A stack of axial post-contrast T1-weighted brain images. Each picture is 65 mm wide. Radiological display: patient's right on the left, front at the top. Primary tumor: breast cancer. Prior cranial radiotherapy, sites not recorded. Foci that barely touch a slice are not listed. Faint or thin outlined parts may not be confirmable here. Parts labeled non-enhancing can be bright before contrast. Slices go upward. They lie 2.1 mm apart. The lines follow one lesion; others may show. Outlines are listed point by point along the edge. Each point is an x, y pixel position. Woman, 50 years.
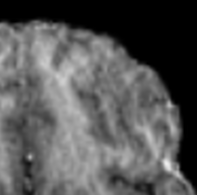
Slice 1: the lesion has no outline here.
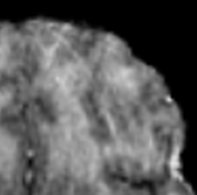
Slice 2: 13 × 10 mm, outline 110,65 130,65 137,70 137,78 141,80 141,85 137,88 134,97 116,90 113,85 107,83 107,70.
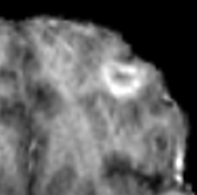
Slice 3: 17 × 14 mm, outline 106,58 142,65 147,70 148,82 136,99 121,101 103,90 99,84 99,65.
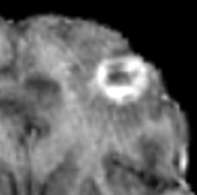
Slice 4: 20 × 18 mm, with a non-enhancing core, outline 126,52 149,65 150,85 142,98 116,105 93,84 94,71 103,57.
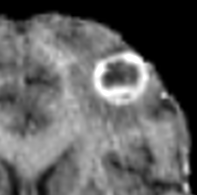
Slice 5: 20 × 18 mm, with a non-enhancing core, outline 124,49 150,65 151,85 130,106 110,106 94,92 91,73 99,59.
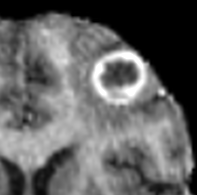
Slice 6: 20 × 19 mm, with a non-enhancing core, outline 110,50 134,50 149,65 148,84 130,105 108,105 92,85 95,63.
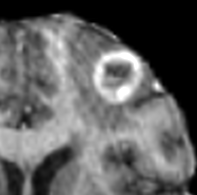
Slice 7: 19 × 17 mm, with a non-enhancing core, outline 108,49 136,52 143,63 143,84 121,106 100,98 91,82 95,63.
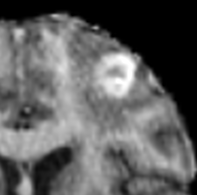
Slice 8: 17 × 15 mm, outline 108,52 129,52 137,64 135,85 123,99 104,97 94,82 94,67.
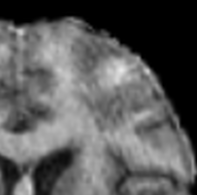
Slice 9: 12 × 11 mm, outline 111,56 118,56 130,65 131,78 128,84 107,91 101,86 101,65 103,59.
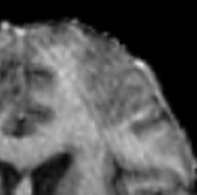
Slice 10: the lesion has no outline here.
{"lesion": "enhancing metastasis in the left frontal lobe", "size": "20 × 19 mm axial, 18 mm high, 3.2 mL", "non-enhancing core": "21%"}